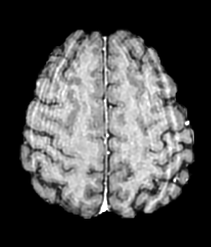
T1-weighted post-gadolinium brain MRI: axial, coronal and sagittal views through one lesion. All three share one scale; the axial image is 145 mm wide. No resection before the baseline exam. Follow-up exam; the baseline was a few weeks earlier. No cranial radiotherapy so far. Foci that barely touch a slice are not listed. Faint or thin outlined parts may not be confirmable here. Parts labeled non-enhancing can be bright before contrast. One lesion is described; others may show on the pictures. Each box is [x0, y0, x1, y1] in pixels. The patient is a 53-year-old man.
Axial: 4 mm, box [37, 81, 41, 87].
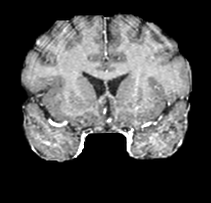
Coronal: 4 mm, box [36, 40, 41, 44].
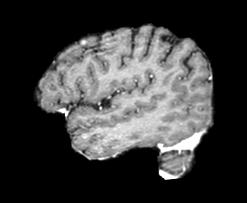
Sagittal: 6 × 3 mm, box [80, 40, 88, 44].
- The images show an enhancing lesion in the right frontal region.
- It measures 4 mm in the axial plane and 3 mm in total height, with a volume of 0.03 mL.